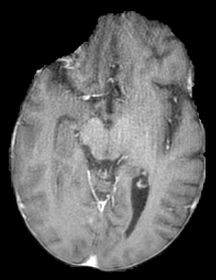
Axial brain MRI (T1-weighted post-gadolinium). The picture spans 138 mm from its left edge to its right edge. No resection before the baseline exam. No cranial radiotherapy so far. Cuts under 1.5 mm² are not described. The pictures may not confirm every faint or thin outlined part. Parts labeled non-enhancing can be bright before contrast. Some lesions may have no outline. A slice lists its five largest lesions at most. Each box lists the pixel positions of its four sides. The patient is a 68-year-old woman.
A faint lesion, 4 mm, lies in the paramedian occipital region. Location in the picture: box left=88, top=218, right=94, bottom=223.